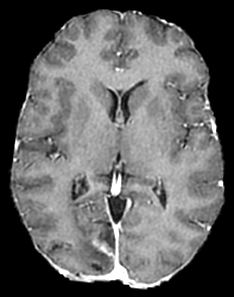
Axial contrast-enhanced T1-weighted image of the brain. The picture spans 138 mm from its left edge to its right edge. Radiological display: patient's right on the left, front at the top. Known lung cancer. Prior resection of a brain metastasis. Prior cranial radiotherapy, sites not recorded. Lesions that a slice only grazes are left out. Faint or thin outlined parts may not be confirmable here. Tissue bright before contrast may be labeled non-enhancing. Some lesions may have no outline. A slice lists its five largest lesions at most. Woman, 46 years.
Findings: There is a surgical cavity in the right parieto-occipital region, 15 × 10 mm on this slice. In the right parieto-occipital region there is enhancing tissue at the cavity margin, 15 mm long and up to 5 mm thick.
Impression: Enhancing tissue at the cavity margin in the right parieto-occipital region.